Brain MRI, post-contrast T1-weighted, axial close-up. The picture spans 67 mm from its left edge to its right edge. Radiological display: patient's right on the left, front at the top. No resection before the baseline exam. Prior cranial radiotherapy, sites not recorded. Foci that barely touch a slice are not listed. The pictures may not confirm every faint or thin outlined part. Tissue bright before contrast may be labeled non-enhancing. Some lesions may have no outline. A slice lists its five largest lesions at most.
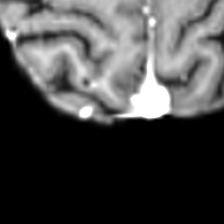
There is an enhancing metastasis in the right parietal lobe, measuring 3 mm.